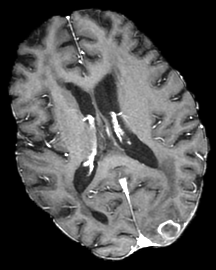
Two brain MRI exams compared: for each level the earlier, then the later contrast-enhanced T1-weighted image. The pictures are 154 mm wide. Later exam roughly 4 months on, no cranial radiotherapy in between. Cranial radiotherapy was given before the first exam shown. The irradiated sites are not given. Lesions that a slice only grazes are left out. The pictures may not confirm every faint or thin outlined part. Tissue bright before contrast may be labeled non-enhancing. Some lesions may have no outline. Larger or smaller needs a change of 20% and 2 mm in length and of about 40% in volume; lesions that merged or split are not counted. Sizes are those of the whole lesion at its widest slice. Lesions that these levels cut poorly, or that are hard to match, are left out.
Level 1, earlier: lesion in the left occipital lobe, 18 mm.
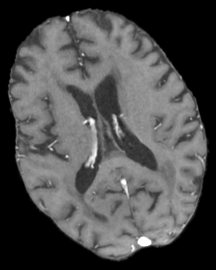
Level 1, later: the lesion in the left occipital lobe has shrunk from 18 to 12 mm.
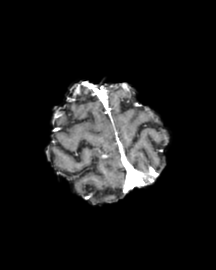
Level 2, earlier: lesion in the right frontoparietal region, 9 mm.
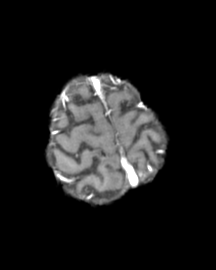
Level 2, later: the lesion in the right frontoparietal region is not outlined any more (9 mm before).
- Outlined metastases on the whole exam: two earlier, one now.
- Their total volume went from 2.3 to 0.11 mL.
- Among the lesions described: one smaller and one no longer outlined.